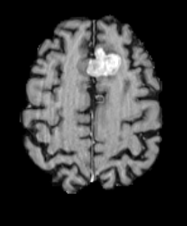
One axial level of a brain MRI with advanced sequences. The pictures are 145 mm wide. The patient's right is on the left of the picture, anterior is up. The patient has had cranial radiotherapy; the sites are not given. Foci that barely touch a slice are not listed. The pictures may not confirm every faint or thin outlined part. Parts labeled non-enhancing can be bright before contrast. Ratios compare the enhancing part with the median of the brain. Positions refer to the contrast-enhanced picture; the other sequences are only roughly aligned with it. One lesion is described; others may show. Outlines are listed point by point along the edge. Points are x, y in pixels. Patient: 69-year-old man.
Contrast-enhanced T1-weighted image.
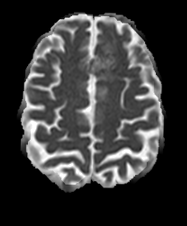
ADC map.
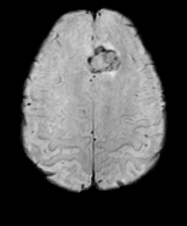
Susceptibility-weighted image.
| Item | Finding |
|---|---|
| Lesion | metastasis in the left frontal lobe, 32 × 24 mm, with a part labeled non-enhancing; outline 98,48 102,48 107,54 119,54 123,58 123,63 115,75 99,75 97,77 85,73 88,61 95,58 95,51 |